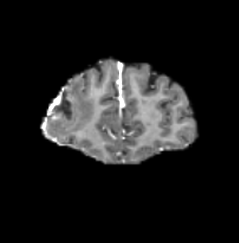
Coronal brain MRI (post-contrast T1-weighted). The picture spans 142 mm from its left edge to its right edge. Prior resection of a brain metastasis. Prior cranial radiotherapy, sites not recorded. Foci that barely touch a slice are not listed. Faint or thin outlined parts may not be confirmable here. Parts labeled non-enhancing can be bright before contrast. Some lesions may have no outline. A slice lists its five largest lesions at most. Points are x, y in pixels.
Postoperative cavity in the right frontal lobe, 17 × 12 mm. Position: (64, 109).